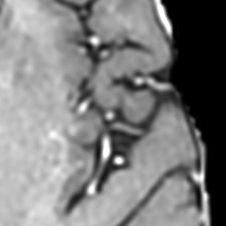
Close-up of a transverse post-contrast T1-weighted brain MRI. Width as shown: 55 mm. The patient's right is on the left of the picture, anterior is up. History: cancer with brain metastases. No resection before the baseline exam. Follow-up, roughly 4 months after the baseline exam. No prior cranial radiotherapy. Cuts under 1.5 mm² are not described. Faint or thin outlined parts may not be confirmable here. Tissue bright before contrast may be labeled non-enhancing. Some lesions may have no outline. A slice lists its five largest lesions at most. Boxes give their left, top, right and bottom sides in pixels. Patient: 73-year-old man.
An enhancing lesion in the left deep gray matter measures 2 mm. In the picture: box left=51, top=129, right=57, bottom=138.